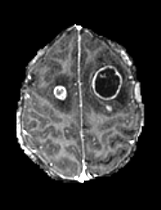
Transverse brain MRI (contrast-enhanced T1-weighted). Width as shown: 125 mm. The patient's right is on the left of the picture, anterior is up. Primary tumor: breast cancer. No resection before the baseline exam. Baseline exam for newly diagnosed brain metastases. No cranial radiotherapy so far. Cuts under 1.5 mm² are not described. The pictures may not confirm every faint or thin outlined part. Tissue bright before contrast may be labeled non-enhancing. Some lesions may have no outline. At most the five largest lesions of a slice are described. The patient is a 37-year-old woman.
- Three metastases lie at this level.
- In the right frontal lobe there is an enhancing metastasis, 13 × 11 mm. Its center does not enhance.
- A ring-enhancing metastasis, 28 × 24 mm, lies in the left frontal lobe. It enhances as a rim around a non-enhancing center.
- An enhancing nodule in the left frontoparietal region measures 6 × 5 mm.